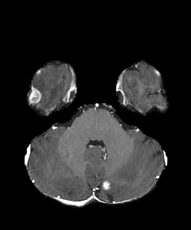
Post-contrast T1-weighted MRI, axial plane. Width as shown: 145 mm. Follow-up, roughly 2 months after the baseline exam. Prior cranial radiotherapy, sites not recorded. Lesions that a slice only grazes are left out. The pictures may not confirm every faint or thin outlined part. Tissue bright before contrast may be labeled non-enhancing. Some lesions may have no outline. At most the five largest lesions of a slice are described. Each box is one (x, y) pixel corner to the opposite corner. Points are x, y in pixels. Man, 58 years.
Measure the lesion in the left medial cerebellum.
About 9 × 7 mm.
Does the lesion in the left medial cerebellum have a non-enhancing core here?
No non-enhancing core is outlined in it.
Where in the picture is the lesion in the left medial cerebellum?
Box (101, 180) to (110, 191).